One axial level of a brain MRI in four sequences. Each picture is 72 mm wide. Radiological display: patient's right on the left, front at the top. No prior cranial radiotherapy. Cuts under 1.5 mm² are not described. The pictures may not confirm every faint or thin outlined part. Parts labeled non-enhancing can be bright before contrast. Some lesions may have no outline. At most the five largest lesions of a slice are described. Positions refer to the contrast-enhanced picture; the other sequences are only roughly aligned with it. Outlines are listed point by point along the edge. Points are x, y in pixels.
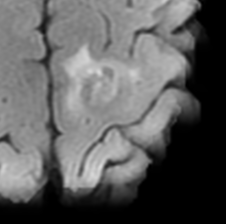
FLAIR image.
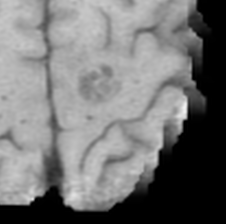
Unenhanced T1-weighted image.
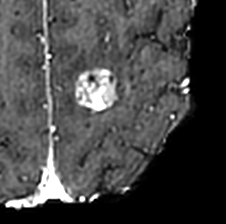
Post-contrast T1-weighted image.
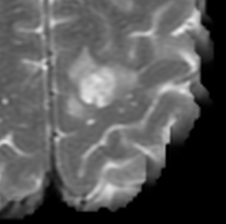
T2-weighted image.
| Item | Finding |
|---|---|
| Lesion 1 | enhancing lesion in the left frontoparietal region, 15 × 15 mm, small non-enhancing parts, edema 27 × 21 mm; outline 98,67 117,76 118,99 110,109 92,113 76,102 74,83 82,71 |